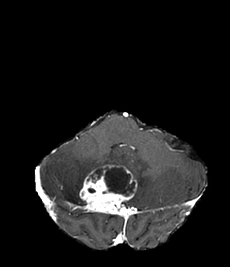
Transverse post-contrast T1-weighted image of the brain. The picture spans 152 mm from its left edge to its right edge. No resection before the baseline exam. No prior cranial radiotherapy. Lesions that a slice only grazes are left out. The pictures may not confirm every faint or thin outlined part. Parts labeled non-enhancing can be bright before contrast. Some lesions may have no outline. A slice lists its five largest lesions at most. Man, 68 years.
- A ring-enhancing metastasis, 40 × 33 mm, lies in the medial cerebellum, mostly on the right. It is partly non-enhancing.